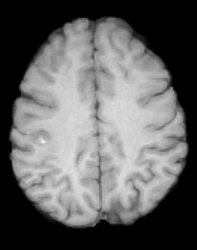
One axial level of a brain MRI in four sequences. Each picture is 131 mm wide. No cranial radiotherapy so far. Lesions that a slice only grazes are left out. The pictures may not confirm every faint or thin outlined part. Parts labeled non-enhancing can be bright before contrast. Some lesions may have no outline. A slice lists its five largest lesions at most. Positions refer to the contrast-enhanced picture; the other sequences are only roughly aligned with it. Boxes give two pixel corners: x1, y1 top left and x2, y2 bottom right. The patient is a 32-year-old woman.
Unenhanced T1-weighted image.
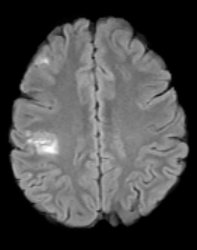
FLAIR image.
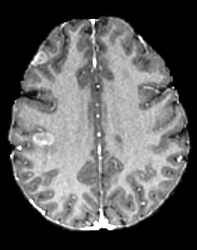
Contrast-enhanced T1-weighted image.
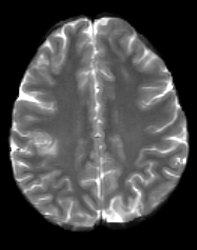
T2-weighted image.
This slice shows two metastases. An enhancing lesion in the right frontoparietal region measures 14 × 11 mm. A non-enhancing core lies within it. Bright T2/FLAIR signal (edema) of 27 × 19 mm surrounds it. In the picture: box x1=33 y1=131 x2=54 y2=147. There is an enhancing metastasis in the right frontal lobe, measuring 11 × 9 mm. A small part of it does not enhance. Edema of 5 × 3 mm is outlined next to it on this slice. Location in the picture: box x1=33 y1=51 x2=48 y2=66.